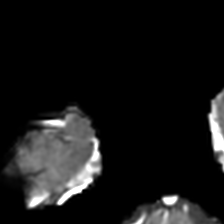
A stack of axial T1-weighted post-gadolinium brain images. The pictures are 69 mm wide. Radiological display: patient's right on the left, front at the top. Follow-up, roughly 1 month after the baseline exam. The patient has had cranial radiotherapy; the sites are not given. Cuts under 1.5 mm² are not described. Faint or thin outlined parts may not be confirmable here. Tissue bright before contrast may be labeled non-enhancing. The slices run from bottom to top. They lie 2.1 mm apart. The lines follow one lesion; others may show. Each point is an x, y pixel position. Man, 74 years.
Slice 1: the lesion has no outline here.
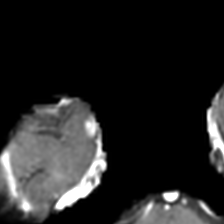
Slice 2: 7 × 5 mm, (91, 126).
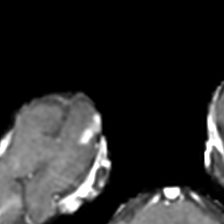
Slice 3: 11 mm long and up to 4 mm thick, (93, 128).
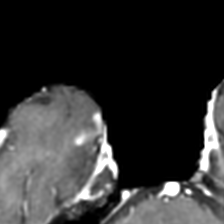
Slice 4: 12 mm long and up to 3 mm thick, (83, 137).
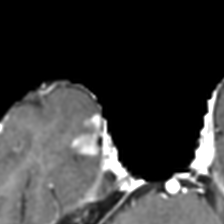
Slice 5: 14 × 9 mm, (85, 143).
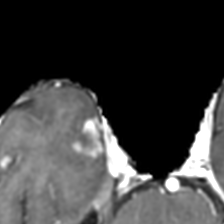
Slice 6: 12 mm from end to end in two parts, parts at (76, 146) and (95, 149).
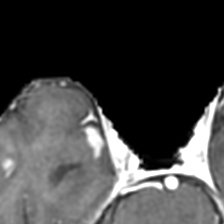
Slice 7: 11 × 5 mm, (92, 134).
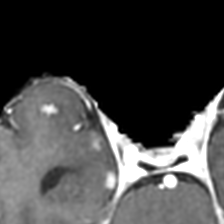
Slice 8: 4 mm, (97, 146).
- The images show a plaque-like enhancing deposit over the right temporal region.
- It extends over 14 mm in the axial plane and 14 mm in height; volume 0.50 mL.